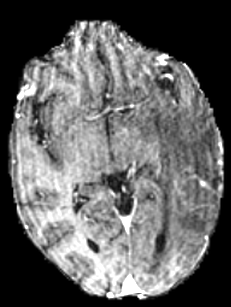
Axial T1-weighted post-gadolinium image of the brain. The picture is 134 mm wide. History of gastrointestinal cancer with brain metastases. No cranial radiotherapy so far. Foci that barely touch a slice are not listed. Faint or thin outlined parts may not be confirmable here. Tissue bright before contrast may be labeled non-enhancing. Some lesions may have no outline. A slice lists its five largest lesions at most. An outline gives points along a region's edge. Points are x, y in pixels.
- A resection cavity of 27 × 18 mm lies in the left temporal lobe. Position: outline 188,178 197,178 206,182 210,190 218,193 221,204 214,206 182,205 183,201 178,193 178,186 183,184.
- There is enhancing tissue at the cavity margin in the left temporal lobe, measuring 30 × 21 mm in three parts. Position: parts at outline 187,165 192,166 194,172 204,181 208,182 213,190 210,191 208,189 205,182 198,181 197,179 188,179 183,185 179,187 179,193 181,194 181,197 184,201 181,202 181,199 173,191 173,180 177,175 182,175 181,170 184,169 and outline 185,205 193,205 194,206 200,206 201,205 205,205 205,208 204,209 195,209 194,210 191,210 188,206 and outline 210,206 215,206 215,208 211,209.